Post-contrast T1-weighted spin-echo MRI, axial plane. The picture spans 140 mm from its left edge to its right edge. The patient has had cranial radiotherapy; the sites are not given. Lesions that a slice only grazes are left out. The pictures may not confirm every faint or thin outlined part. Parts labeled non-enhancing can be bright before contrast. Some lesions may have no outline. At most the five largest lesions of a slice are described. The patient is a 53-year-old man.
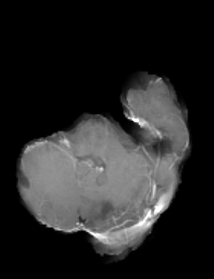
- There is a surgical cavity in the left cerebellar hemisphere, 12 × 12 mm on this slice.
- Postoperative cavity in the right cerebellar hemisphere, 7 × 4 mm.